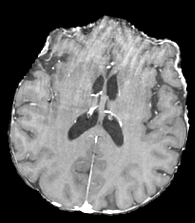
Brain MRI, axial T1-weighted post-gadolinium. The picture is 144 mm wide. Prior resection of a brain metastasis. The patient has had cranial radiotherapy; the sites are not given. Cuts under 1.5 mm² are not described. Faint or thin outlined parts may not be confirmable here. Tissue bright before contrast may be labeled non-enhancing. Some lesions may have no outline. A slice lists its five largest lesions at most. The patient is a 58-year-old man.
A metastatic lesion in the right parietal lobe measures 5 × 3 mm.